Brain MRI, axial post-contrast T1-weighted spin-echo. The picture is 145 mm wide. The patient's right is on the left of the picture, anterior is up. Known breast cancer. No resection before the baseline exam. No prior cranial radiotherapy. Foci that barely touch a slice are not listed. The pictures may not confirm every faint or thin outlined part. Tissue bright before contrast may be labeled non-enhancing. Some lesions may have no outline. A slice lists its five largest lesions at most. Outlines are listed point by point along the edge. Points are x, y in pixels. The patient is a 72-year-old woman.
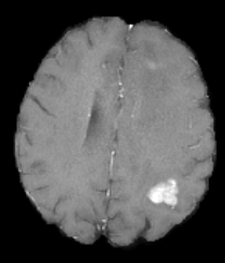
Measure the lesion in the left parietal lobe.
About 24 × 20 mm.
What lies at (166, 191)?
In the left parietal lobe there is an enhancing mass, 24 × 20 mm.
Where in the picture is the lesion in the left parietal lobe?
Outline 168,177 178,177 178,187 180,189 178,202 174,207 168,206 166,203 152,203 146,196 146,191 156,182 165,180.